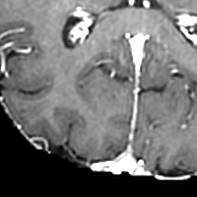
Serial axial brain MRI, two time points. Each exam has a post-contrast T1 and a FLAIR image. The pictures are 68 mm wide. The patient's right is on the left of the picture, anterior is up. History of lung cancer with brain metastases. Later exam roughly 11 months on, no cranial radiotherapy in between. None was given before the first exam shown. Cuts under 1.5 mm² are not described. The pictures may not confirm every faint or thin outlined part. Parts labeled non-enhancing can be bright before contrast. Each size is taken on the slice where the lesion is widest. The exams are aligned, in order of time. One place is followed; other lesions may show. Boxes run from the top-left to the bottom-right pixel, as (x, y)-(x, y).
First exam: no lesion outlined at this place.
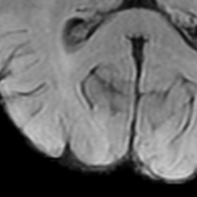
First exam, FLAIR image.
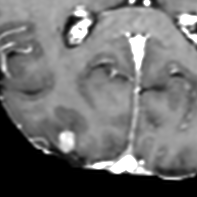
Second exam: 10 × 6 mm, 0.21 mL, box (58, 127)-(76, 154).
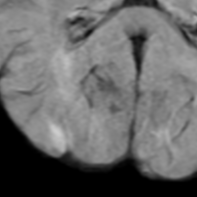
Second exam, FLAIR: edema 9 × 5 mm at this level, 0.36 mL in all.
Target: a metastasis in the right parieto-occipital region. On the second exam, it was not there before and measures 10 mm.